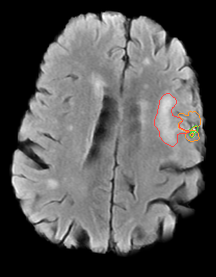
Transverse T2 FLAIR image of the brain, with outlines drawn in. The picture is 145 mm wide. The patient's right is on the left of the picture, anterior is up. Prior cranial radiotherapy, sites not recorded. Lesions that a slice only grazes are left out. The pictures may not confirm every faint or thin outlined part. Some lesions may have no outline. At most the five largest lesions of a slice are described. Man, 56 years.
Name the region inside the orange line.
In the left frontal lobe there is outlined tumor tissue, 21 × 16 mm.
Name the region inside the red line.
FLAIR-bright signal (edema or treatment change), covering 4.0 cm² of this slice.
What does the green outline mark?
Postoperative cavity in the left frontal lobe, 6 × 4 mm.